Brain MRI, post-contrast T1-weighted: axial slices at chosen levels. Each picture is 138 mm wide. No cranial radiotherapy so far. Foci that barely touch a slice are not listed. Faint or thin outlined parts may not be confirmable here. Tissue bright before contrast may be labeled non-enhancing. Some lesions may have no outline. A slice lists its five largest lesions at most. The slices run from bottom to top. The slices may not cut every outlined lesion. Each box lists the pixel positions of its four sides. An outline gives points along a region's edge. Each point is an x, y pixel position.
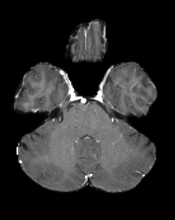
Slice 1: No lesion marked on this slice.
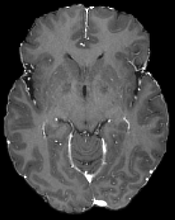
Slice 2: No metastasis is outlined at this level.
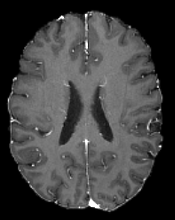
Slice 3: No lesion marked on this slice.
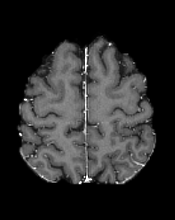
Slice 4: No metastasis is outlined at this level.
{"metastases": "none outlined"}